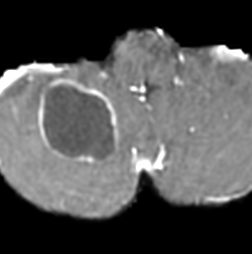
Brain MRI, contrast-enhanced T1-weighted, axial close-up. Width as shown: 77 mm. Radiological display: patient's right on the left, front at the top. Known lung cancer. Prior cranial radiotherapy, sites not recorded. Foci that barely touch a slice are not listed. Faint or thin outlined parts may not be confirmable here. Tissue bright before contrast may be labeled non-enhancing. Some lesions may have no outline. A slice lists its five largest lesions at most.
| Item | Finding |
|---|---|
| Lesion 1 | ring-enhancing lesion in the right cerebellar hemisphere, 30 × 25 mm, rim-enhancing |